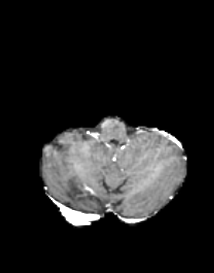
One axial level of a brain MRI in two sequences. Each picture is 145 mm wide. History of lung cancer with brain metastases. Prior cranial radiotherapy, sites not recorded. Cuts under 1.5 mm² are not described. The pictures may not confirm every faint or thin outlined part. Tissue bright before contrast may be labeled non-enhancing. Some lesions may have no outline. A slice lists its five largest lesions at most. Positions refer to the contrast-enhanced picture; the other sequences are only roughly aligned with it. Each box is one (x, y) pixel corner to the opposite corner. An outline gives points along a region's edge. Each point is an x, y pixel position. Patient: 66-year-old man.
T1-weighted post-gadolinium image.
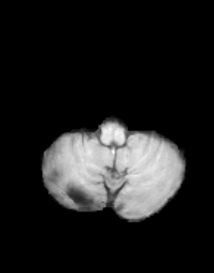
Pre-contrast T1-weighted image.
There is a surgical cavity in the right cerebellar hemisphere, 17 × 12 mm on this slice. Position: parts at box (66, 176) to (84, 200) and outline 86,190 89,190 92,194 94,194 95,196 98,197 99,199 103,201 102,203 103,206 100,206 100,204 97,203 97,201 94,199 93,200 86,199 85,200 77,201 77,197 85,197 86,196 86,193 85,192. Enhancing tissue at the cavity margin over the right cerebellar hemisphere measures 15 mm long and up to 4 mm thick. Position: box (76, 182) to (97, 197).